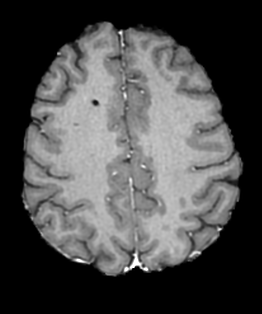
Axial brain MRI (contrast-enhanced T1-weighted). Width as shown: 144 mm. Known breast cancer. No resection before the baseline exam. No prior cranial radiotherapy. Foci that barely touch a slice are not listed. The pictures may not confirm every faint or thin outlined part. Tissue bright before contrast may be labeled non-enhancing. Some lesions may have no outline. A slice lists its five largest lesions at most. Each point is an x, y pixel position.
Findings: A thin, surface-based enhancing metastasis over the right parietal region measures 12 mm long and up to 2 mm thick. It barely stands out from the surrounding brain here. Location in the picture: (54, 245).
Impression: Sheet-like enhancing lesion over the right parietal region.